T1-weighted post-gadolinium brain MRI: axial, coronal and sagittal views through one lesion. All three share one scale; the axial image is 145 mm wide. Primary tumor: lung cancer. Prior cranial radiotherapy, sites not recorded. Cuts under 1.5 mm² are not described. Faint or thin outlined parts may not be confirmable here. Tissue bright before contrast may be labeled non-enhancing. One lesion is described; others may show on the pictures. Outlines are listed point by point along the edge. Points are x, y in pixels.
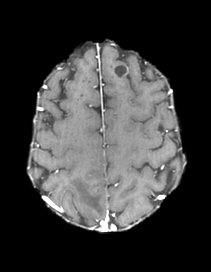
Axial: 12 × 11 mm, faint, outline (114, 65) (127, 65) (129, 68) (128, 74) (122, 79) (117, 79) (112, 74).
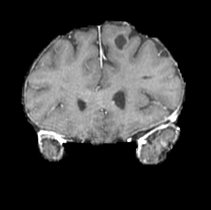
Coronal: 16 × 12 mm, faint, outline (125, 30) (126, 31) (125, 35) (128, 37) (129, 44) (125, 49) (125, 52) (119, 52) (119, 50) (116, 49) (116, 47) (112, 43) (112, 38) (117, 33).
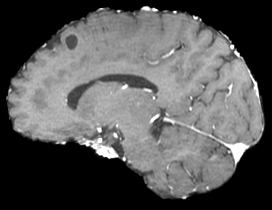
Sagittal: 14 × 11 mm, faint, outline (70, 32) (78, 34) (80, 42) (72, 53) (65, 48) (65, 37).
The images show a metastatic lesion in the left frontal lobe. Overall size: 12 × 11 mm axially, 15 mm craniocaudally; volume 0.71 mL. About 64% of the lesion does not enhance.